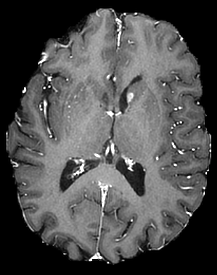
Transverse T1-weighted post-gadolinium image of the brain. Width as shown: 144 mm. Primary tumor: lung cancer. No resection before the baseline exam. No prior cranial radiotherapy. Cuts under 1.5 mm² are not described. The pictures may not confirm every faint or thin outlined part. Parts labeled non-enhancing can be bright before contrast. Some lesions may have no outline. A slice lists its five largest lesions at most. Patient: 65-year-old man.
In the left deep gray matter there is an enhancing lesion, 8 × 5 mm.